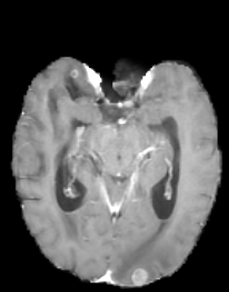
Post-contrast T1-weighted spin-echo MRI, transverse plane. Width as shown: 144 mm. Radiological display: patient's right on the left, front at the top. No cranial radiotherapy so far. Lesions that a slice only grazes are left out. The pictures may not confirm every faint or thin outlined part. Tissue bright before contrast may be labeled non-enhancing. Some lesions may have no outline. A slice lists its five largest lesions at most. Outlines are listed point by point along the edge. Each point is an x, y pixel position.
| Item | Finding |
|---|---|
| Lesion 1 | enhancing metastasis in the left parieto-occipital region, 12 × 11 mm, non-enhancing center; outline 137,267 144,268 146,274 148,275 144,284 134,284 131,281 130,273 134,268 |